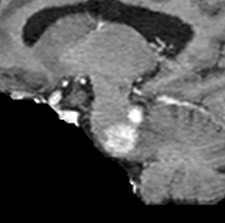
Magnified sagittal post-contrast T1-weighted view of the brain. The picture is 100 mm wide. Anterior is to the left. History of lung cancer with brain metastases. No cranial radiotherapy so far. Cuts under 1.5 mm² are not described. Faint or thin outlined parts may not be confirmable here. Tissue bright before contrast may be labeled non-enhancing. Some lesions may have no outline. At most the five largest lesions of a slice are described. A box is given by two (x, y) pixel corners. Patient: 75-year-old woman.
An enhancing lesion, 24 × 16 mm, lies in the brainstem. Location in the picture: box (102, 107)-(145, 156).